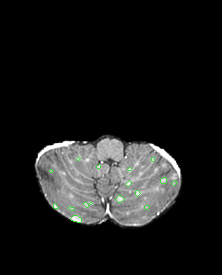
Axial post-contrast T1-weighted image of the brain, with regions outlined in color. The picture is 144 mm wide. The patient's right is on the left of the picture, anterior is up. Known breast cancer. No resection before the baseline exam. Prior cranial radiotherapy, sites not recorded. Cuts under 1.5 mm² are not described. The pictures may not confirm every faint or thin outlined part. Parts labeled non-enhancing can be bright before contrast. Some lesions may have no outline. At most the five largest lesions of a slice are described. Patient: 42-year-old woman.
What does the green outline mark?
An enhancing lesion, 7 × 4 mm, lies in the right cerebellar hemisphere. There is an enhancing lesion in the left medial cerebellum, measuring 5 × 4 mm. There is a metastasis in the left cerebellar hemisphere, measuring 4 mm. There is an enhancing lesion in the left cerebellar hemisphere, measuring 3 mm. In the left cerebellar hemisphere there is a metastasis, 4 mm.